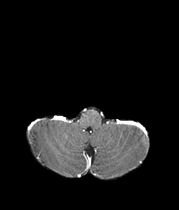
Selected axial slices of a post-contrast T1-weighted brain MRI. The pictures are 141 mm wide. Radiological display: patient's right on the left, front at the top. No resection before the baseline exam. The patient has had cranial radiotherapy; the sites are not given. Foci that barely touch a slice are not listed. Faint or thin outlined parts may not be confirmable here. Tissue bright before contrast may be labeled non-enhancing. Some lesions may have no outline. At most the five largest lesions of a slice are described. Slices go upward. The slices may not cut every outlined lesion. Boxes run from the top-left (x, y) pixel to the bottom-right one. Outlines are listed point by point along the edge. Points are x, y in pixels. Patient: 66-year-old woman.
Slice 1: No metastasis is outlined at this level.
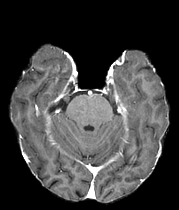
Slice 2: No metastasis is outlined at this level.
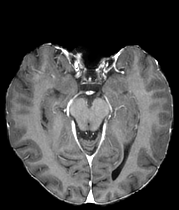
Slice 3: No lesion marked on this slice.
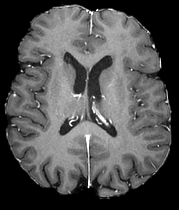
Slice 4: Enhancing metastasis in the right frontoparietal region, 4 mm.
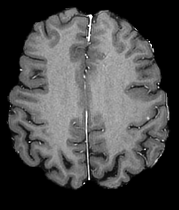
Slice 5: Enhancing lesion in the left frontoparietal region, 3 mm.
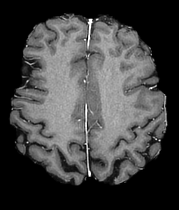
Slice 6: No metastasis is outlined at this level.
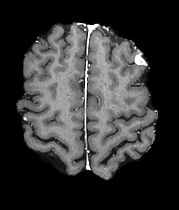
Slice 7: Enhancing metastasis in the right frontoparietal region, 5 mm.
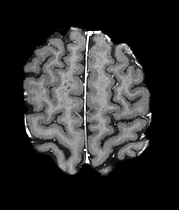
Slice 8: Enhancing nodule in the right frontal region, 3 mm.
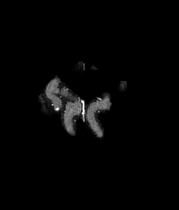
Slice 9: Metastasis in the right frontal region, 4 mm.
Outlined metastases on these slices: five. The largest by volume lies in the right frontoparietal region and measures 5 mm.